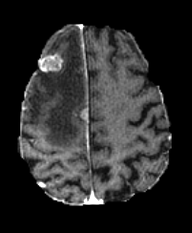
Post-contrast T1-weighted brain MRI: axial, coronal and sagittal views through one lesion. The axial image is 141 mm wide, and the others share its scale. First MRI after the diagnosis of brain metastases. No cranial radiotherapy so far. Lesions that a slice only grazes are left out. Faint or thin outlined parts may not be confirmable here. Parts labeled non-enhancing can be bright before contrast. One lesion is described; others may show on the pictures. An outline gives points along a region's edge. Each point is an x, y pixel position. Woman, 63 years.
Axial: 10 × 5 mm, outline (85, 108) (87, 112) (86, 121) (80, 118) (80, 112).
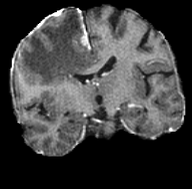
Coronal: 8 × 6 mm, outline (84, 35) (87, 37) (87, 46) (82, 46) (82, 44) (80, 43) (80, 37).
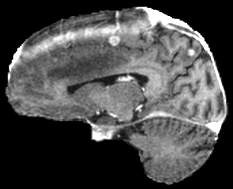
Sagittal: 10 × 8 mm, outline (112, 36) (118, 36) (121, 39) (117, 46) (110, 45) (108, 40).
The images show an enhancing nodule near the midline. It measures 10 × 5 mm in the axial plane and 8 mm in total height, with a volume of 0.20 mL.